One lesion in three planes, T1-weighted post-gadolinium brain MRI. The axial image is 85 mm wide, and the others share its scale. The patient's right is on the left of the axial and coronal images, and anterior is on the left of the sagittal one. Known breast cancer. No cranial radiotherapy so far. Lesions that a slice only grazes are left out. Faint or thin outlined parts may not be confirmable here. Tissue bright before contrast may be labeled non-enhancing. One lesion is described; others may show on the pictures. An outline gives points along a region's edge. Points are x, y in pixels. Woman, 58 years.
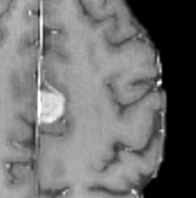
Axial: 16 × 14 mm, outline (54, 92) (66, 99) (66, 109) (56, 123) (45, 125) (38, 120) (38, 100) (40, 93).
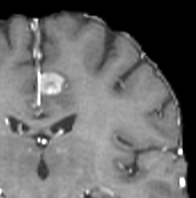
Coronal: 13 × 12 mm, outline (49, 71) (59, 72) (65, 78) (61, 94) (56, 96) (45, 96) (38, 91) (38, 76).
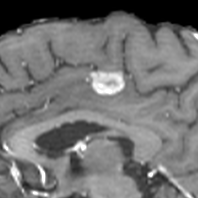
Sagittal: 17 × 14 mm, outline (98, 70) (122, 70) (125, 79) (124, 90) (115, 96) (96, 95) (91, 86) (92, 79) (89, 74).
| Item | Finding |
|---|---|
| Lesion | enhancing metastasis in the left cerebral hemisphere |
| Size | 16 × 14 mm axial, 11 mm high, 1.1 mL |